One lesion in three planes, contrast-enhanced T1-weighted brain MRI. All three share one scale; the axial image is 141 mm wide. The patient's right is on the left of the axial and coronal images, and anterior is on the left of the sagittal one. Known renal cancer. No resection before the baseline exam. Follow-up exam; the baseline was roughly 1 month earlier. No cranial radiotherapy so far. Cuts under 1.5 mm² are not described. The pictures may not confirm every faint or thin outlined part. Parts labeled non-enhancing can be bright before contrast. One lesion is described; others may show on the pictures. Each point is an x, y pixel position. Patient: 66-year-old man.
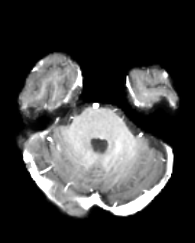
Axial: 7 × 4 mm, faint, (58, 146).
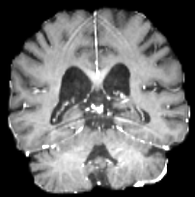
Coronal: 5 × 4 mm, faint, (58, 148).
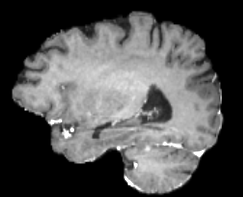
Sagittal: 6 × 5 mm, (147, 148).
Findings: The images show an enhancing lesion in the right posterior fossa. It measures 7 × 4 mm in the axial plane and 5 mm in total height, with a volume of 0.05 mL.